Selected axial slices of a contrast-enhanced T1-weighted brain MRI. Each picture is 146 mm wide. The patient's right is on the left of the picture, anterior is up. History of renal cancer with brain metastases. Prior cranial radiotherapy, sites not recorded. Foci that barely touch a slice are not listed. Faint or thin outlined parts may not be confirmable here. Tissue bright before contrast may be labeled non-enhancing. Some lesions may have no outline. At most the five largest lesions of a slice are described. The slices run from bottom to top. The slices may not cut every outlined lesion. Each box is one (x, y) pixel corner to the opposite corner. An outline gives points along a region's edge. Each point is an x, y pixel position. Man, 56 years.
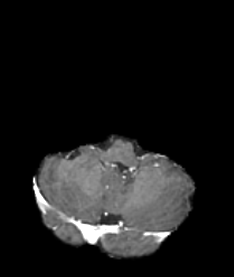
Slice 1: No lesion marked on this slice.
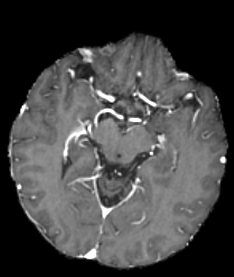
Slice 2: Sheet-like enhancing lesion over the right temporal region, 27 mm from end to end in two parts, parts at outline 9,142 12,142 11,156 12,157 12,171 15,173 15,178 14,179 12,179 11,176 11,158 8,156 9,154 8,153 and box (9, 136) to (12, 140).
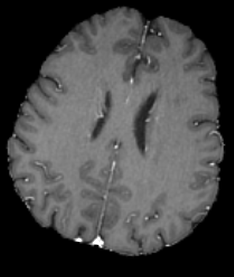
Slice 3: No metastasis recorded here.
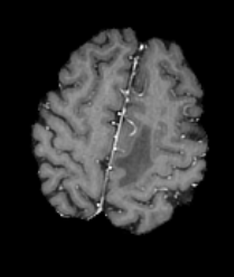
Slice 4: No lesion marked on this slice.
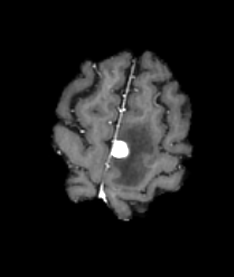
Slice 5: Metastasis in the left frontal lobe, 14 × 13 mm, box (112, 141) to (131, 159).
{"metastases": "2, total 1.4 mL", "largest by volume": "14 × 13 mm in the left frontal lobe"}